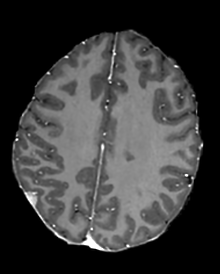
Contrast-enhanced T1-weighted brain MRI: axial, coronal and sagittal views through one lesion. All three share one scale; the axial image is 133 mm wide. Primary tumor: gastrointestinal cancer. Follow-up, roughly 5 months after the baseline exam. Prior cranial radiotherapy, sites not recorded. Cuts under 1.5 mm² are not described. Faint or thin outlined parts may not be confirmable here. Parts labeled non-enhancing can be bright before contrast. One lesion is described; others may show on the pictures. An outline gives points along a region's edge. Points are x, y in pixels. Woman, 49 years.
Axial: 11 × 7 mm, outline 28,191 37,193 37,202 34,208 25,194.
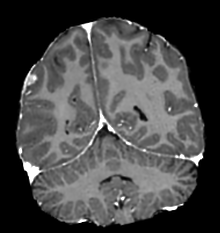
Coronal: 8 × 7 mm, outline 28,74 37,76 37,81 34,85 26,85 25,78.
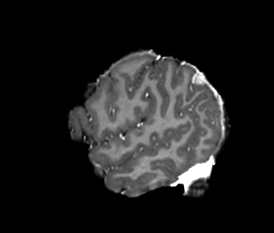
Sagittal: 10 × 9 mm, outline 195,74 203,74 207,79 206,85 193,85 193,75.
The images show a metastasis in the right parieto-occipital region. It measures 11 × 7 mm in the axial plane and 7 mm in total height, with a volume of 0.22 mL.